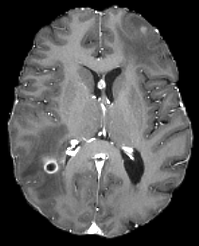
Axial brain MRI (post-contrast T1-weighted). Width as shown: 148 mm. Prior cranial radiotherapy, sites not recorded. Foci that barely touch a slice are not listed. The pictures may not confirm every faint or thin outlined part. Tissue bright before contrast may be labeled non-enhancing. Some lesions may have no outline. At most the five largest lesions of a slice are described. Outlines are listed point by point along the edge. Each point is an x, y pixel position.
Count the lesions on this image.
Three: 18 × 14 mm in two parts in the right cerebral hemisphere, 8 × 7 mm near the midline and 6 × 5 mm in the left frontal lobe.
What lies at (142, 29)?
There is an enhancing metastasis in the left frontal lobe, measuring 6 × 5 mm.